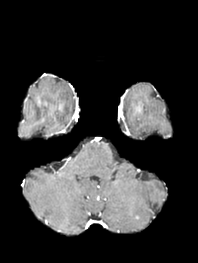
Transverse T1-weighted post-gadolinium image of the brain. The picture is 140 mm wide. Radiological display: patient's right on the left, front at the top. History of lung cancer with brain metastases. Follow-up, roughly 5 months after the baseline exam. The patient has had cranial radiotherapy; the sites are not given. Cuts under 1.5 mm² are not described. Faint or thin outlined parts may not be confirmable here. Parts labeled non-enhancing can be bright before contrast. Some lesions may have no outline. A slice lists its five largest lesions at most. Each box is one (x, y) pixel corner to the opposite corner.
{"lesion 1": "enhancing nodule in the left cerebellar hemisphere, 4 mm; box (135, 215) to (140, 220)"}